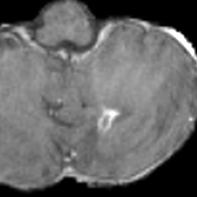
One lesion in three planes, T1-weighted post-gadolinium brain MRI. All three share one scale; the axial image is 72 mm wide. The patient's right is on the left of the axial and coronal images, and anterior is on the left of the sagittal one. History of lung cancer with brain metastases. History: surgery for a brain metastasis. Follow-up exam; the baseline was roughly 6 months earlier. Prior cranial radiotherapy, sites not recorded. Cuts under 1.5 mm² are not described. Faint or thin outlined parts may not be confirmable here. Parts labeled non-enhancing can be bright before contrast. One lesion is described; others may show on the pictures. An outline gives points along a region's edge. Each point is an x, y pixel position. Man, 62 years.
Axial: 11 × 7 mm, outline 104,107 118,109 119,114 111,123 109,132 98,132 97,121 101,117 101,110.
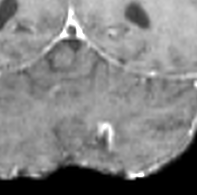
Coronal: 11 mm long and up to 4 mm thick, outline 99,122 109,122 115,125 115,149 109,149 109,144 105,141 109,136 108,133 105,132 103,136 98,136 97,124.
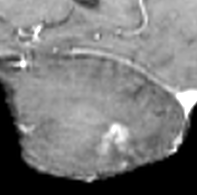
Sagittal: 14 × 10 mm, outline 115,122 125,124 128,128 127,148 120,150 117,144 111,144 107,155 100,155 101,137 108,130 109,125.
- There is enhancement along the surgical cavity in the left cerebellar hemisphere.
- It extends over 11 mm in the axial plane and 12 mm in height; volume 0.34 mL.